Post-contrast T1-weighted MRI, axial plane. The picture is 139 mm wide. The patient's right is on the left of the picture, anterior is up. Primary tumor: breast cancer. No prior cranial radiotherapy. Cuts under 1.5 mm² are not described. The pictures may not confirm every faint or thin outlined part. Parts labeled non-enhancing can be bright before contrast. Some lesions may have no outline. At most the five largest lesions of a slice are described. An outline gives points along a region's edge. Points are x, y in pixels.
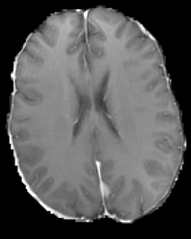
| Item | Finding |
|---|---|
| Lesions on this slice | 2 |
| Lesion 1 | plaque-like enhancing deposit over the right cerebral hemisphere, 144 mm from end to end in two parts; parts at (9, 115) and outline 31,33 34,33 34,35 30,38 30,40 31,42 28,42 27,43 27,45 24,47 24,51 20,53 20,55 19,56 19,61 18,61 16,64 16,80 13,80 13,78 12,77 11,72 13,70 13,62 14,61 14,58 16,57 17,53 18,53 22,50 23,48 23,44 24,42 26,41 26,38 |
| Lesion 2 | thin, surface-based enhancing metastasis over the left frontal region, 58 mm from end to end in two parts; parts at outline 129,17 131,17 133,20 137,20 140,24 142,24 142,26 157,40 159,46 155,45 151,39 145,36 145,35 142,33 136,26 135,26 135,24 132,23 132,22 129,20 and outline 163,64 164,66 166,67 166,74 167,75 167,77 169,78 169,87 167,87 167,81 166,80 166,76 164,75 163,69 161,68 161,65 |